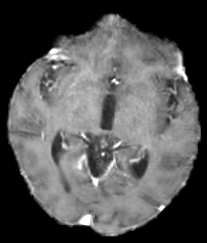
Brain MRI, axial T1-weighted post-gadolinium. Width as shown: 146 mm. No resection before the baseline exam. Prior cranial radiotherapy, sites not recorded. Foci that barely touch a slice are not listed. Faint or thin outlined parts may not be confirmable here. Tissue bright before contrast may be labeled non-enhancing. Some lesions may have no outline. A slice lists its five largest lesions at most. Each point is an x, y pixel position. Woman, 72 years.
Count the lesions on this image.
One: 12 × 6 mm in the right parieto-occipital region.
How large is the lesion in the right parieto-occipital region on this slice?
About 12 × 6 mm.
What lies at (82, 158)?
A metastasis, 12 × 6 mm, lies in the right parieto-occipital region.